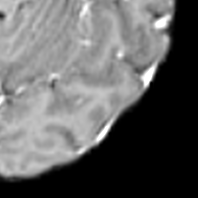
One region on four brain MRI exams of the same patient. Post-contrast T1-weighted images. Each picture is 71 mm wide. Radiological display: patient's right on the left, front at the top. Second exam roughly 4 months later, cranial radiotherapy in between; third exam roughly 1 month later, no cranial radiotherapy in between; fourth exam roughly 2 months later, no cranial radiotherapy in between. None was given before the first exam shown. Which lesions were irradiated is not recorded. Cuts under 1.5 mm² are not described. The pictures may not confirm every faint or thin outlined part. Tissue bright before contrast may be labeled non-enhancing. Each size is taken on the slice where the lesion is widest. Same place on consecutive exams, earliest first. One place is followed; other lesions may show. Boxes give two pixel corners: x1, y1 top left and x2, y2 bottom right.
First exam: 5 mm, 0.03 mL, box x1=116 y1=48 x2=125 y2=60.
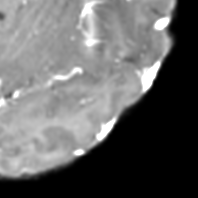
Second exam: 3 mm, 0.01 mL, faint, box x1=118 y1=52 x2=126 y2=60.
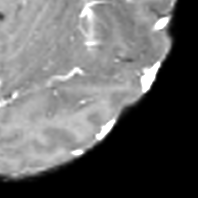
Third exam: 2 mm, 0.006 mL, faint, box x1=119 y1=54 x2=124 y2=58.
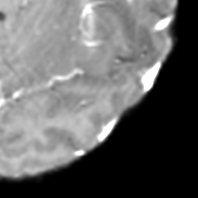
Fourth exam: 3 mm, 0.006 mL, faint, box x1=121 y1=54 x2=126 y2=58.
Findings: The images follow a metastasis near the tentorium on the left. On the second exam, it measures 3 mm, previously 5 mm (volume 0.03 to 0.01 mL). On the third exam, it measures 2 mm, previously 3 mm (volume 0.01 to 0.006 mL). On the fourth exam, it measures 3 mm, previously 2 mm (volume 0.006 to 0.006 mL).
Impression: Smaller lesion near the tentorium on the left.